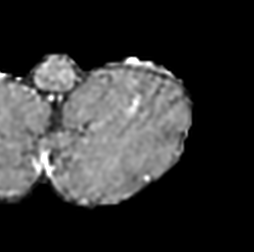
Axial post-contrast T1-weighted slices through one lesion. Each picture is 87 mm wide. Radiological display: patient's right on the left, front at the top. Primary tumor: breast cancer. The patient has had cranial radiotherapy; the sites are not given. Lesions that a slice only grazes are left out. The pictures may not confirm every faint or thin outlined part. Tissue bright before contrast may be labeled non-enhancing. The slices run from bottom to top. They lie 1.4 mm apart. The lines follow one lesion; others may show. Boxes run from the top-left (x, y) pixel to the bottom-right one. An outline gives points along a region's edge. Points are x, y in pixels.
Slice 1: the lesion has no outline here.
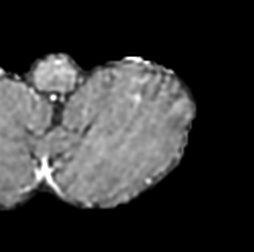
Slice 2: 4 mm, box (139, 75) to (149, 84).
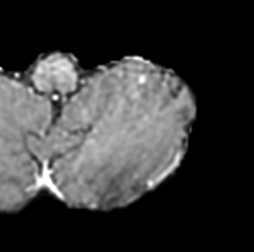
Slice 3: 4 mm, box (139, 75) to (147, 84).
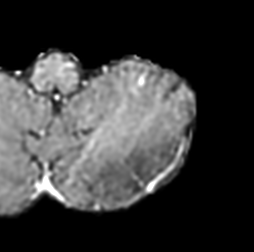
Slice 4: 5 mm, box (138, 73) to (146, 86).
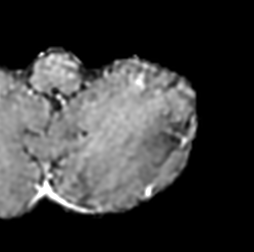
Slice 5: 6 × 4 mm, outline 141,73 145,74 145,89 142,90 133,83.
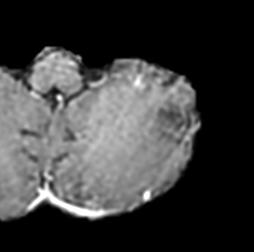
Slice 6: 5 × 4 mm, outline 138,75 143,76 142,81 145,84 145,87 140,90 134,85 134,81.
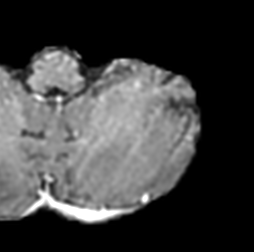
Slice 7: 4 mm, box (134, 78) to (141, 89).
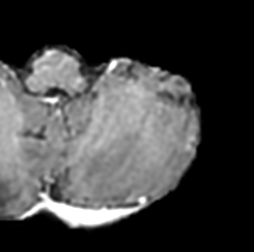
Slice 8: the lesion has no outline here.
The images show an enhancing lesion in the left cerebellar hemisphere. Overall size: 6 × 4 mm axially, 8 mm craniocaudally; volume 0.07 mL.